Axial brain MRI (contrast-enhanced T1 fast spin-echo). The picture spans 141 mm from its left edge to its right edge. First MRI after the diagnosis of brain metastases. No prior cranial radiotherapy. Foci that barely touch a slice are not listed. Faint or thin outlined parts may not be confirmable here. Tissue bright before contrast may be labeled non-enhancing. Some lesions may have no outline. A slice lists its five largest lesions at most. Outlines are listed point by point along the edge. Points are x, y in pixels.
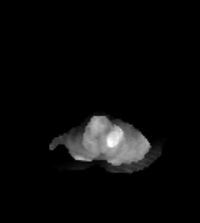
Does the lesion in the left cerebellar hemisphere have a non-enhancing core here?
No non-enhancing core is outlined in it.
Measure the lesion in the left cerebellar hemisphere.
About 13 × 10 mm.